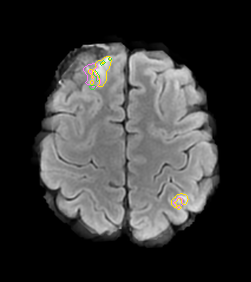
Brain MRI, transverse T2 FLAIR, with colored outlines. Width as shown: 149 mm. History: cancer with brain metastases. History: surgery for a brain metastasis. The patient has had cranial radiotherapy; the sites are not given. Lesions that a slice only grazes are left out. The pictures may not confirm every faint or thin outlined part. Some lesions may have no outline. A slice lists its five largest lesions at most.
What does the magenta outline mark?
In the right frontal lobe there is outlined tumor tissue, 14 mm long and up to 5 mm thick. A metastasis, 6 × 5 mm, lies in the left parietal lobe.
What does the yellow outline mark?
Edema, covering 1.2 cm² of this slice.
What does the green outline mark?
Postoperative cavity in the right frontal lobe, 6 × 3 mm.